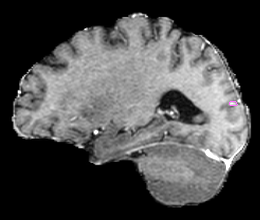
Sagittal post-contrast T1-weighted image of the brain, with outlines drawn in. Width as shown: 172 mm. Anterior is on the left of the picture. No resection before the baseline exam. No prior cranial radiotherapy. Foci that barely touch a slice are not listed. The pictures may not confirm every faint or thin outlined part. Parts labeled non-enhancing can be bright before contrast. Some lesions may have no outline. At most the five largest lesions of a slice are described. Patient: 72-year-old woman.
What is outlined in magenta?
There is an enhancing nodule in the left parieto-occipital region, measuring 5 mm.